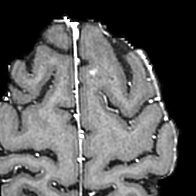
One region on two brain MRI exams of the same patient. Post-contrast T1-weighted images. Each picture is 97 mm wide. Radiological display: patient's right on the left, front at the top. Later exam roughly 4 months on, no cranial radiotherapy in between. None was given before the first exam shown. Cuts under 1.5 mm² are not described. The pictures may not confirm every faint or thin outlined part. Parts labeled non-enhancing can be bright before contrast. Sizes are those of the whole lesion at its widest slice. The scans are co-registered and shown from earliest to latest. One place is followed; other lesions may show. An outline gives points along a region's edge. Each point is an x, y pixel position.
First exam: no lesion outlined at this place.
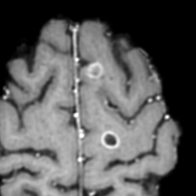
Second exam: 11 × 10 mm, 0.53 mL, outline (103, 132) (114, 132) (119, 136) (119, 147) (117, 150) (105, 150) (102, 147) (99, 143) (99, 137).
Target: a metastasis in the left frontoparietal region. On the second exam, it was not there before and measures 11 mm.